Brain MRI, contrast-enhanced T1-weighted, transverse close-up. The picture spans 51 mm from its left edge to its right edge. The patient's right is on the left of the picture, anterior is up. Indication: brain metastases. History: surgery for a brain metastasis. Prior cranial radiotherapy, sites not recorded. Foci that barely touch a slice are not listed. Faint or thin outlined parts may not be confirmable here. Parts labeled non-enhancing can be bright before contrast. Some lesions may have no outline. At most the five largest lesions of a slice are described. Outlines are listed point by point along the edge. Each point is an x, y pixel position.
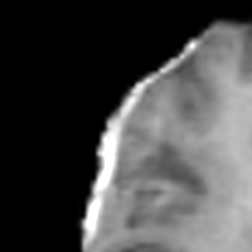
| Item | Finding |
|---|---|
| Cavity | in the right frontal lobe, 20 × 17 mm; outline (162, 134) (172, 135) (194, 160) (205, 179) (205, 191) (192, 205) (173, 205) (179, 186) (163, 184) (156, 194) (156, 206) (136, 215) (141, 204) (132, 203) (132, 193) (123, 191) (117, 181) (117, 148) (122, 142) (153, 141) |
| Lesion 1 | enhancement along the surgical cavity in the right frontal lobe, 15 × 7 mm in three parts, faint; parts at outline (112, 182) (119, 187) (115, 206) (107, 203) (107, 185) and outline (137, 201) (140, 201) (142, 205) (140, 208) (135, 207) (135, 203) and outline (163, 182) (180, 183) (181, 193) (158, 206) (154, 195) |